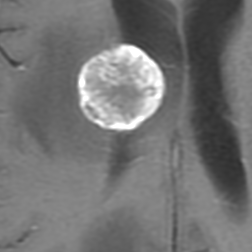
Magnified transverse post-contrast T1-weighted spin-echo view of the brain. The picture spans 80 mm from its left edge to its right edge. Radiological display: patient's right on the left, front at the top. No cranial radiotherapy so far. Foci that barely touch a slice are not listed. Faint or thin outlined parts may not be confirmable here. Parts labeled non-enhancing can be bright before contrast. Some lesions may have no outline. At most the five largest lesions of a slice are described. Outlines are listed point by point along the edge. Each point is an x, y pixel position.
An enhancing mass in the right cerebral hemisphere measures 30 × 28 mm. It is ring-enhancing. Location in the picture: outline 116,45 144,49 168,80 161,112 136,135 106,135 78,112 78,70.